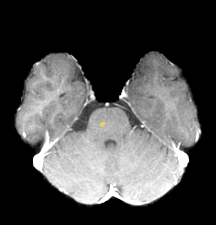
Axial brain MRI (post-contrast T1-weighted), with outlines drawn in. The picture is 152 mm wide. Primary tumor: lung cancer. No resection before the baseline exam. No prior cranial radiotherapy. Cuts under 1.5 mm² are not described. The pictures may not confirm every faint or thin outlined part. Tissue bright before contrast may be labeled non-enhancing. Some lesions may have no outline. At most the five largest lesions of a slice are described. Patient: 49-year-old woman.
Yellow: tumor.
{"lesion 1": "faint lesion in the brainstem, 3 mm"}